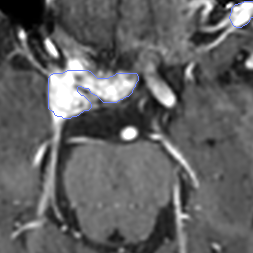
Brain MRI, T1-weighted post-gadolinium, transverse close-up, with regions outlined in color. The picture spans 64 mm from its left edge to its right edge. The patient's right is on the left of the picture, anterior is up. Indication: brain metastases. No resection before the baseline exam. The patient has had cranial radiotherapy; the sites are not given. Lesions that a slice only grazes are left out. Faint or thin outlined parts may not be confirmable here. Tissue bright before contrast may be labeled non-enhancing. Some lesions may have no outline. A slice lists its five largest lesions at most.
Blue: tumor.
{"lesion 1": "thin, surface-based enhancing metastasis over the right frontotemporal region, 24 mm long and up to 8 mm thick", "lesion 2": "plaque-like enhancing deposit over the left frontotemporal region, 8 × 6 mm in the part shown"}